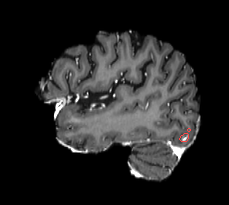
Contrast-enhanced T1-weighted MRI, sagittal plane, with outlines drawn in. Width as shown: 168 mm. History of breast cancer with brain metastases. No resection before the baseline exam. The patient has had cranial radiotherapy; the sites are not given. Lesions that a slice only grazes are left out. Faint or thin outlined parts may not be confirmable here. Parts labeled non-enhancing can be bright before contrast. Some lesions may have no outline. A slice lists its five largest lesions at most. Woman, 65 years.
Red: tumor.
Findings: A metastasis near the tentorium on the right measures 11 × 5 mm in two parts.